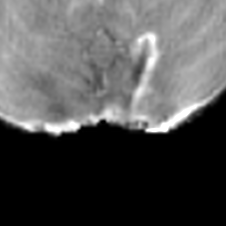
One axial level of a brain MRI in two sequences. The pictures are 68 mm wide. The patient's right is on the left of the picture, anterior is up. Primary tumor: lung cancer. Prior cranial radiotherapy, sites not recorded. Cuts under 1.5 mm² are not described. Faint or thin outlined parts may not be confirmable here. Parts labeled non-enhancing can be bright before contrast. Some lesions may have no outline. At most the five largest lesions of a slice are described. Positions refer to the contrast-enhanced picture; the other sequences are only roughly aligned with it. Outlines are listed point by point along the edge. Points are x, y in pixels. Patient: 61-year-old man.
Post-contrast T1-weighted image.
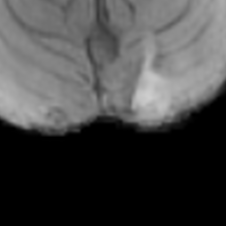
T2 FLAIR image.
- A resection cavity of 18 × 6 mm lies in the left cerebellar hemisphere. Position: outline 147,41 152,41 153,49 148,53 146,79 141,83 138,95 130,97 129,72 139,50.
- Enhancement along the surgical cavity, 22 mm long and up to 3 mm thick, lies in the left cerebellar hemisphere. Position: outline 146,32 156,33 157,47 162,51 162,56 158,59 155,70 148,73 148,85 153,89 153,93 133,104 130,98 138,93 141,81 146,77 148,51 152,48 152,43 147,42 138,55 133,55 132,49 136,46 138,36.